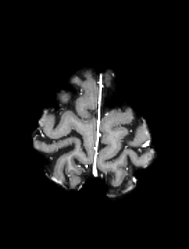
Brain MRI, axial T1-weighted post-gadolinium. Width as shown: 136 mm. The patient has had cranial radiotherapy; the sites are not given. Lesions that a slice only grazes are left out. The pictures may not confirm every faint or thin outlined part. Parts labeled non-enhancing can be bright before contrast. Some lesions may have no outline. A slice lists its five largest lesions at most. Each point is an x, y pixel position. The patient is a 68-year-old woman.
Findings: A sheet-like enhancing lesion, 17 mm long and up to 3 mm thick, lies over the right parietal region. In the picture: (48, 175).
Impression: Sheet-like enhancing lesion over the right parietal region.